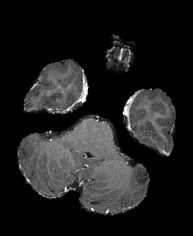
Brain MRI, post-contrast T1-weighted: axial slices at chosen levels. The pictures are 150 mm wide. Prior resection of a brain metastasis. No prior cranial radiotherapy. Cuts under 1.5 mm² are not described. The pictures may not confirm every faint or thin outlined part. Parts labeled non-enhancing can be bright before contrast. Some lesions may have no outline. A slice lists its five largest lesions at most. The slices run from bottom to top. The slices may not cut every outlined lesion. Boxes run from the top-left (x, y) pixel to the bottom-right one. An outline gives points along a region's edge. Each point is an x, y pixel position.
Slice 1: No metastasis recorded here.
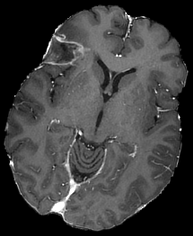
Slice 2: Enhancement along the surgical cavity in the right fronto-insular region, 36 × 27 mm, outline 60,34 65,34 69,41 77,41 89,49 85,56 80,59 80,61 74,63 74,66 59,66 45,62 51,61 49,59 51,54 56,56 59,55 56,60 58,63 68,62 74,58 73,50 76,49 76,46 73,44 60,43 57,41 55,37 59,37; surgical cavity in the right frontal lobe, 22 × 20 mm; box (49, 39) to (76, 63).
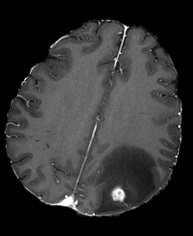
Slice 3: Metastatic lesion in the left parieto-occipital region, 14 × 13 mm, box (110, 186) to (126, 203).
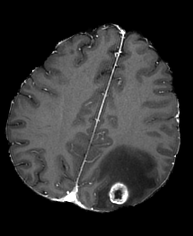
Slice 4: Metastatic lesion in the left parieto-occipital region, 19 × 17 mm, box (109, 182) to (129, 205).
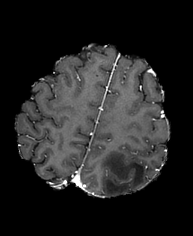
Slice 5: No metastasis is outlined at this level.
Findings: One metastasis of 19 × 17 mm (2.9 mL) lies in the left parieto-occipital region. Surgical cavity in the right frontal lobe, 32 × 24 mm, with 4.1 mL of enhancing tissue at its margin.